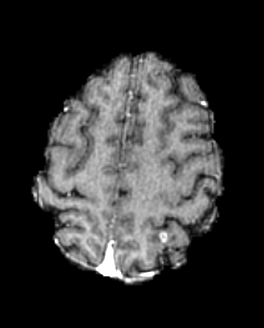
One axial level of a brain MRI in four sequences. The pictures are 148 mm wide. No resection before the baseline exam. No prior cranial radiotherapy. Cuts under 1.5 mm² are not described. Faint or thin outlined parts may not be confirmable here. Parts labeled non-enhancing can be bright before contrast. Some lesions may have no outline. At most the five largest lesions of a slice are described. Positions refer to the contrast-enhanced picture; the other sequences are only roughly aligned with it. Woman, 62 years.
Contrast-enhanced T1-weighted image.
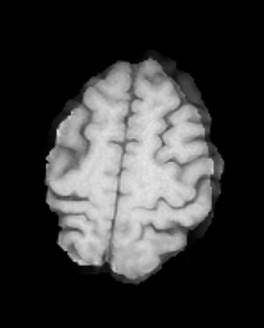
Pre-contrast T1-weighted image.
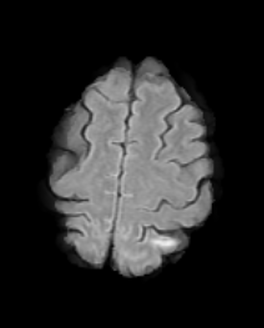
FLAIR image.
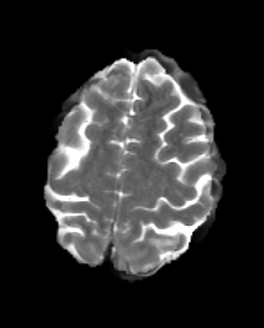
T2-weighted image.
- An enhancing nodule, 7 × 6 mm, lies in the left parietal lobe. Edema of 14 × 6 mm is outlined next to it on this slice.